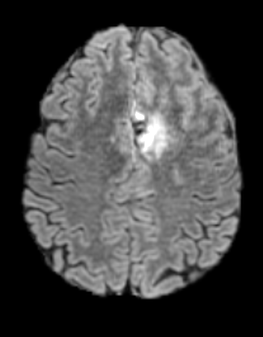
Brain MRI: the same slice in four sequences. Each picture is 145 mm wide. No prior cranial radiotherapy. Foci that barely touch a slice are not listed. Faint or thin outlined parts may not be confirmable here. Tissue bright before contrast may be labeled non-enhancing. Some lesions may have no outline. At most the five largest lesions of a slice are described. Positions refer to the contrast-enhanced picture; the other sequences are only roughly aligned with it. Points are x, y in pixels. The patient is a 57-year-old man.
T2 FLAIR image.
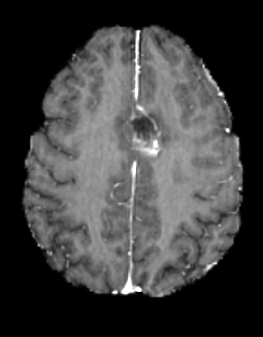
Contrast-enhanced T1-weighted image.
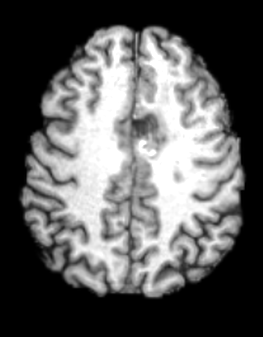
Unenhanced T1-weighted image.
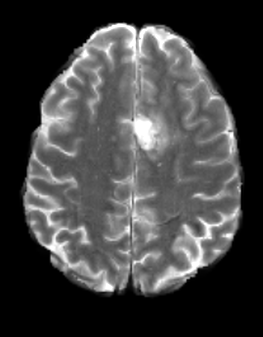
T2-weighted image.
- Postoperative cavity in the left frontal lobe, 22 × 12 mm. T2/FLAIR-bright signal of 29 × 20 mm, edema or treatment change, borders it. Position: (143, 127).
- Enhancement along the surgical cavity, 30 mm long and up to 7 mm thick, lies in the left cerebral hemisphere. It touches the same patch of bright signal. Location in the picture: (152, 151).